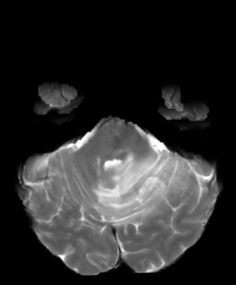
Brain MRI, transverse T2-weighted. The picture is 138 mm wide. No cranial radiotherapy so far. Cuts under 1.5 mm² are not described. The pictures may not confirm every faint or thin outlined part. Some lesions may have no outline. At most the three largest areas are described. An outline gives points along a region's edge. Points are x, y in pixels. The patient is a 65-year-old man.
Bright signal of 50 × 31 mm, in keeping with edema, lies around a 14 × 12 mm lesion in the left posterior fossa. Extent of the bright signal: outline 154,149 163,152 169,162 160,179 151,177 143,186 145,193 151,195 148,203 136,215 119,221 103,214 92,189 97,179 108,178 119,160 131,157 127,155 131,150 143,154.